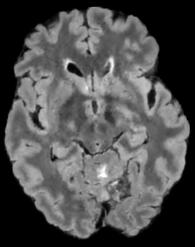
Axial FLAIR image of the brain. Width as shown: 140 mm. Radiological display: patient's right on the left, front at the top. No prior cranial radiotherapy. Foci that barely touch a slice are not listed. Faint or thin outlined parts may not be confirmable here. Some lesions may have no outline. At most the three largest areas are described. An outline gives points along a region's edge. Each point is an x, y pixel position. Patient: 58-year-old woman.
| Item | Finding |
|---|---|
| Edema 1 | 27 × 17 mm near the tentorium on the left; outline 104,163 109,165 109,173 110,174 111,175 116,172 120,173 119,177 113,178 105,185 104,187 106,190 105,195 108,199 107,200 102,200 100,198 101,185 97,179 97,171 100,166 |